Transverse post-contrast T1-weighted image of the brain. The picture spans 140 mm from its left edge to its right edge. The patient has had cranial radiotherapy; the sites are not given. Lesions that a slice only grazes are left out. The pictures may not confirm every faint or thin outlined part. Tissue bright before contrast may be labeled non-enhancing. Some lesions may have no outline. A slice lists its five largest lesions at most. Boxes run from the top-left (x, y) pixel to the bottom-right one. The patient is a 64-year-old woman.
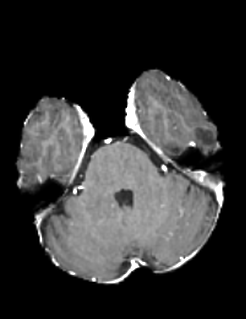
{"cavity": "in the left temporal lobe, 16 × 8 mm; box (196, 127) to (218, 148)"}